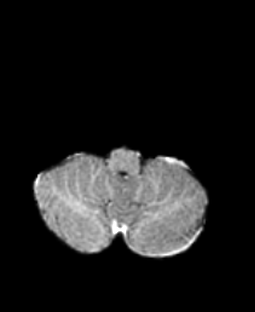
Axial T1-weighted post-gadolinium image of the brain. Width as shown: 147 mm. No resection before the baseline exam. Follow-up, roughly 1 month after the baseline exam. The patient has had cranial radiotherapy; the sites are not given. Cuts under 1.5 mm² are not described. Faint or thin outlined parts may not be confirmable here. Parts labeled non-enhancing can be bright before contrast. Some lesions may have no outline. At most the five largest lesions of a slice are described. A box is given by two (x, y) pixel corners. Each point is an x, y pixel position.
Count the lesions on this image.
Two: 2 mm over the right cerebellar hemisphere and 59 mm from end to end in two parts over the left cerebellar hemisphere.
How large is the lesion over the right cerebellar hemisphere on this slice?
About 2 mm.
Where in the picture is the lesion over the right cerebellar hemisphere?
Box (78, 153)-(81, 155).